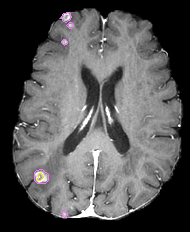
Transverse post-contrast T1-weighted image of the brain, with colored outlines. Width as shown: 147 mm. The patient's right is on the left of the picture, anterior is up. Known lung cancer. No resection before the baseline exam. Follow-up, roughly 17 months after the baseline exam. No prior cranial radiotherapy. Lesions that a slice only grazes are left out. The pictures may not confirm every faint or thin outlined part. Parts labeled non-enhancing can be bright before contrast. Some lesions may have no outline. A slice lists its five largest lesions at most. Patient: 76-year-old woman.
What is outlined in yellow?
The non-enhancing core, 5 × 4 mm.
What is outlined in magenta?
There is an enhancing lesion in the right temporoparietal region, measuring 12 × 11 mm. Its center does not enhance. In the right frontal region there is a metastasis, 8 × 7 mm. An enhancing nodule, 4 mm, lies in the right frontal lobe. An enhancing nodule, 4 mm, lies in the right occipital lobe. An enhancing nodule in the right frontal lobe measures 5 mm.